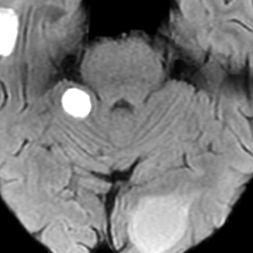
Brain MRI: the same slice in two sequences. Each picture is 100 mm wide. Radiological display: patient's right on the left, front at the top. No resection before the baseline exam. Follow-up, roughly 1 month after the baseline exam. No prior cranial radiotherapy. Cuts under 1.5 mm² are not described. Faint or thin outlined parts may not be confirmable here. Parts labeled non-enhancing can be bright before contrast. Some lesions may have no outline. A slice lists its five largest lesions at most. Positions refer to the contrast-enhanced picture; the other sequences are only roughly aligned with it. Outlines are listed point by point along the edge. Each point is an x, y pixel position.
FLAIR image.
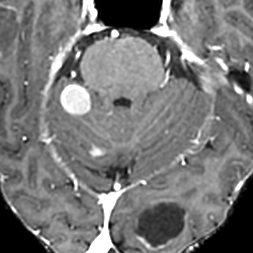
Contrast-enhanced T1-weighted image.
Findings: A largely non-enhancing metastasis in the right temporal lobe measures 22 × 8 mm in the part shown. It enhances as a rim around a non-enhancing center. T2/FLAIR-bright signal of 4 mm, in keeping with edema, is outlined beside it. Location in the picture: outline 0,3 14,5 21,16 19,42 14,50 5,54 3,58 0,58. Near the tentorium on the right there is a metastatic lesion, 15 × 12 mm. It has a part labeled non-enhancing. Position: outline 65,85 81,85 90,94 93,107 86,117 73,117 63,110 60,94. There is an enhancing lesion in the right medial cerebellum, measuring 7 × 6 mm. No surrounding edema is seen on this slice. Location in the picture: outline 92,144 106,149 106,154 92,159 90,155. In the left cerebral hemisphere there is a largely non-enhancing lesion, 23 × 21 mm. T2/FLAIR-bright signal of 25 × 17 mm, in keeping with edema, is outlined beside it. Location in the picture: outline 155,195 179,201 189,213 189,231 178,244 151,252 134,240 133,220.
Impression: Multiple brain metastases.